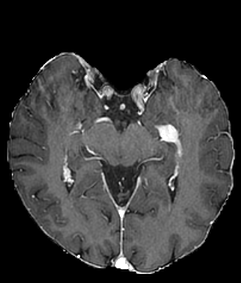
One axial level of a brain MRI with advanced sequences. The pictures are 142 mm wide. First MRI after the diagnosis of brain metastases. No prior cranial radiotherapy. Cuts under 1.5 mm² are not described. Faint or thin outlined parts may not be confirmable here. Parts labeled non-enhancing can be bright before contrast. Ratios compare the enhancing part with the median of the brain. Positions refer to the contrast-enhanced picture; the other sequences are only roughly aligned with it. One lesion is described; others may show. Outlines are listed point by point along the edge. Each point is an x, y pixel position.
Post-contrast T1-weighted image.
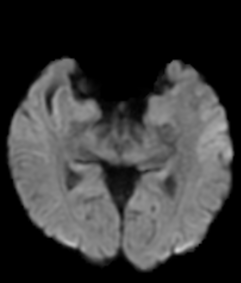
Diffusion-weighted image.
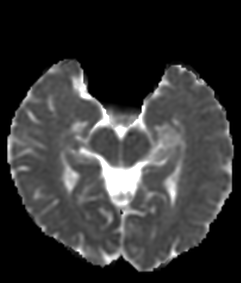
ADC map.
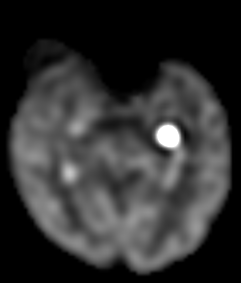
ASL perfusion image.
There is a metastatic lesion in the left cerebral hemisphere, measuring 14 × 11 mm. Location in the picture: outline (166, 124) (172, 124) (177, 129) (179, 134) (177, 142) (165, 142) (159, 136) (158, 127). The ADC of the enhancing part is about 1.6 times that of brain. The ASL signal of the enhancing part is about 6.6 times that of brain.